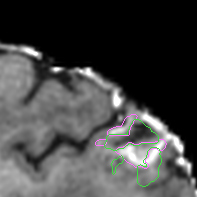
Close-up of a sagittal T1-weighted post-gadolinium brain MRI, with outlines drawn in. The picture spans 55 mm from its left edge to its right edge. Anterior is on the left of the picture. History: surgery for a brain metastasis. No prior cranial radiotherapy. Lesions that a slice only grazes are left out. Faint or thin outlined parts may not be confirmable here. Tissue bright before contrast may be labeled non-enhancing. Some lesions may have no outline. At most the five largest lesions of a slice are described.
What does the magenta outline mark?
Enhancement along the surgical cavity in the right parietal lobe measures 20 × 15 mm in three parts.
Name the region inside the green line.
A resection cavity of 15 × 7 mm lies in the right parietal lobe.